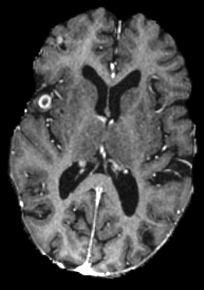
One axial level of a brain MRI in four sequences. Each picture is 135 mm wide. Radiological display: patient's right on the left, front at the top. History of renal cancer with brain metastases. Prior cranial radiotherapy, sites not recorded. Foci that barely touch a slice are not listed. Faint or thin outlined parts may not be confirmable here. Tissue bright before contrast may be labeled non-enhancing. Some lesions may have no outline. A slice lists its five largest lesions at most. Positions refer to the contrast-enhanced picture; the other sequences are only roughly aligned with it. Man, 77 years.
T1-weighted post-gadolinium image.
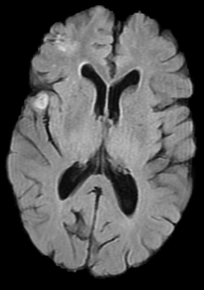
FLAIR image.
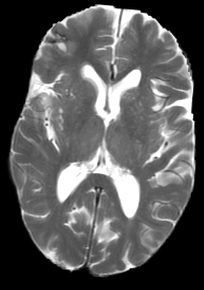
T2-weighted image.
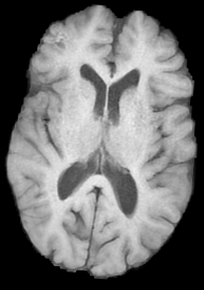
Pre-contrast T1-weighted image.
An enhancing nodule in the right fronto-insular region measures 12 × 10 mm. It has a non-enhancing center. T2/FLAIR-bright signal of 13 × 8 mm, in keeping with edema, is outlined beside it.